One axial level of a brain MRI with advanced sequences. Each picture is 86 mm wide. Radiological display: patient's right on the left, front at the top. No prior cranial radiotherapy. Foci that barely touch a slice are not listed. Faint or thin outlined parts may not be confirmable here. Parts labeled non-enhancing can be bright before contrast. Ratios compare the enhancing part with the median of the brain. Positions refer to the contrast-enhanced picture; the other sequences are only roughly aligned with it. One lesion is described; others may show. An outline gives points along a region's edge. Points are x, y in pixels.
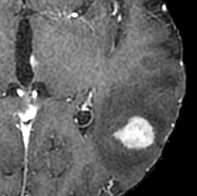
Contrast-enhanced T1-weighted image.
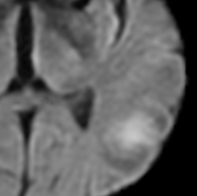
Diffusion-weighted image.
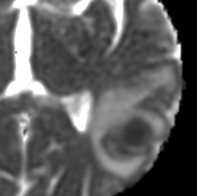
ADC map.
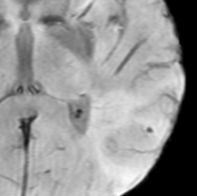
Susceptibility-weighted image.
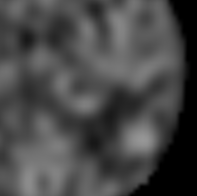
Arterial spin labeling perfusion image.
In the left temporoparietal region there is a metastatic lesion, 19 × 15 mm. In the picture: outline 136,115 144,116 154,126 157,131 154,144 146,149 126,150 115,140 113,134 126,123 129,117. The ADC of the enhancing part is about 0.7 times that of brain. There is no marked susceptibility signal loss in it. The ASL signal of the enhancing part is about 1.8 times that of brain.